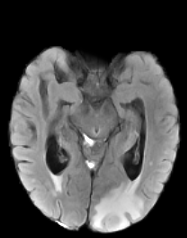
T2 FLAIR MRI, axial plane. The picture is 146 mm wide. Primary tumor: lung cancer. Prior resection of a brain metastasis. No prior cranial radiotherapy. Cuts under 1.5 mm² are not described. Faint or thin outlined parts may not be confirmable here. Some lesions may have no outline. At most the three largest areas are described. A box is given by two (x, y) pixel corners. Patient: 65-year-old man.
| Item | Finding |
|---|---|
| Edema 1 | 51 × 34 mm in the left parieto-occipital region; box (91, 180)-(144, 232) |
| Edema 2 | 12 × 8 mm; box (58, 52)-(66, 67) |